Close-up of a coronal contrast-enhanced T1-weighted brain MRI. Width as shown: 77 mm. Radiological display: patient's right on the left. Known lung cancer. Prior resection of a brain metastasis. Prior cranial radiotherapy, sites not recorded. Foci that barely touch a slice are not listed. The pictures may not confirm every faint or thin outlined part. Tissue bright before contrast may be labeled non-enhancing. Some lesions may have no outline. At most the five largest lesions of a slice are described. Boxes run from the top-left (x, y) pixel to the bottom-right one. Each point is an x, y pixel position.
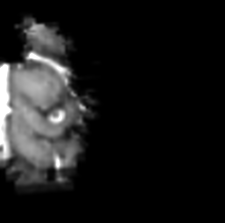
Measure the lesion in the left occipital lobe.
About 6 × 4 mm.
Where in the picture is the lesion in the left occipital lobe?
Box (51, 110) to (65, 125).
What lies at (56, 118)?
There is an enhancing lesion in the left occipital lobe, measuring 6 × 4 mm.